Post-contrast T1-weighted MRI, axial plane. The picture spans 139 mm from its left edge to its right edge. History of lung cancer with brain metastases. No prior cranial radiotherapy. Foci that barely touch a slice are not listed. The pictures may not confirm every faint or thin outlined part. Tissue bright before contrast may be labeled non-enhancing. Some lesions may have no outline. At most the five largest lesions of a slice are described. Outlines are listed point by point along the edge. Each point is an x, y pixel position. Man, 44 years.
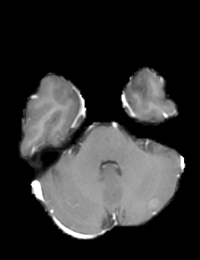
{"lesion 1": "poorly enhancing lesion in the left cerebellar hemisphere, 9 × 7 mm; outline (153, 198) (157, 198) (159, 200) (159, 204) (156, 208) (149, 208) (149, 201) (152, 200)"}